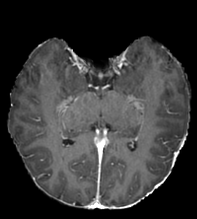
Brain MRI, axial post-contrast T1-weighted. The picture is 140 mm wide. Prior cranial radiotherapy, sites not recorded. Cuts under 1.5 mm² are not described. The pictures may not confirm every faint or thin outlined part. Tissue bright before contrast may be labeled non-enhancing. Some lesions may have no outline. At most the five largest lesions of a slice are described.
Three lesions are outlined on this slice. A plaque-like enhancing deposit over the right frontotemporal region measures 20 mm long and up to 2 mm thick. There is a sheet-like enhancing lesion over the right parieto-occipital region, measuring 36 mm long and up to 3 mm thick. There is a sheet-like enhancing lesion over the left cerebral hemisphere, measuring 72 mm long and up to 3 mm thick.